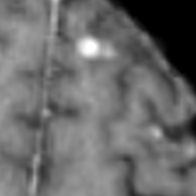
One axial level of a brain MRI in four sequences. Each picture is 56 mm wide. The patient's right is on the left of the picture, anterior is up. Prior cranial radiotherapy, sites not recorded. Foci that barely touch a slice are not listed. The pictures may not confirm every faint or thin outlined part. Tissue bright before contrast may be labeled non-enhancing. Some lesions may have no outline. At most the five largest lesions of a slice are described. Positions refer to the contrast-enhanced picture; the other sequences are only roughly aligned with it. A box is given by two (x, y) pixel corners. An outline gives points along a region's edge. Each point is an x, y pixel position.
Contrast-enhanced T1-weighted image.
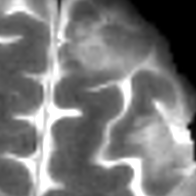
T2-weighted image.
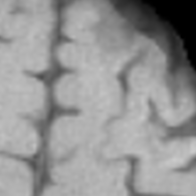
Unenhanced T1-weighted image.
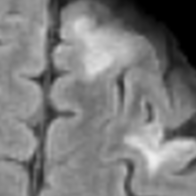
T2 FLAIR image.
Findings: A metastasis, 13 × 8 mm, lies in the left frontal lobe. T2/FLAIR-bright signal around it, in keeping with edema, spans 21 × 17 mm. Location in the picture: outline (83, 36) (94, 36) (114, 46) (117, 49) (114, 60) (83, 60) (75, 52) (75, 40). In the left frontal lobe there is an enhancing metastasis, 4 mm. T2/FLAIR-bright signal around it, in keeping with edema, spans 20 × 16 mm. In the picture: box (149, 127)-(162, 140). In the left frontal lobe there is an enhancing metastasis, 10 × 4 mm in two parts in the part shown. The bright T2/FLAIR signal around it joins that of the neighboring lesion. In the picture: parts at box (166, 161)-(171, 166) and box (183, 144)-(195, 159).
Impression: Multiple brain metastases.